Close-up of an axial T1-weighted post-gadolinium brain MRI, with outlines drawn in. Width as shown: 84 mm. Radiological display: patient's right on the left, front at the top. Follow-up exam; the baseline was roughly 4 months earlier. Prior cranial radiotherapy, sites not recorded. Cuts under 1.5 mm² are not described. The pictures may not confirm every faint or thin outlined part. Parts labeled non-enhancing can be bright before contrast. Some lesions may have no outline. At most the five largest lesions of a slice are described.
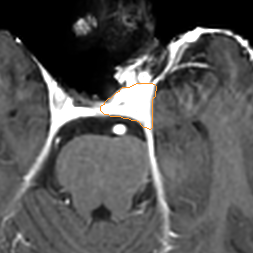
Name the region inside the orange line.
A thin, surface-based enhancing metastasis, 20 × 16 mm, lies over the left frontotemporal region.